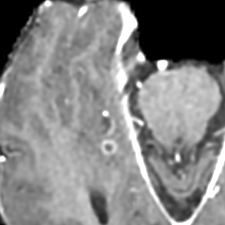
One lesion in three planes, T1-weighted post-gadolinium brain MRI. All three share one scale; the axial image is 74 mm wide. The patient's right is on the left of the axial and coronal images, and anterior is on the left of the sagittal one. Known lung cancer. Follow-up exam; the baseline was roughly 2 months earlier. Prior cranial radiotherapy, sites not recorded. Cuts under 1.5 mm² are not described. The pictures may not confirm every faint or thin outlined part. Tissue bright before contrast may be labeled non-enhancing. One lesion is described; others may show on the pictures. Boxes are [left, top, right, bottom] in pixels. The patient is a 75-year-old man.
Axial: 8 × 6 mm, box [97, 139, 118, 156].
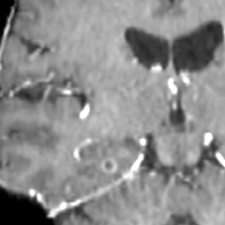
Coronal: 8 × 6 mm, faint, box [97, 158, 118, 175].
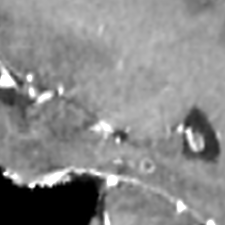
Sagittal: 7 × 6 mm, faint, box [139, 158, 156, 175].
There is an enhancing metastasis in the right temporal lobe. It measures 8 × 6 mm in the axial plane and 6 mm in total height, with a volume of 0.12 mL.